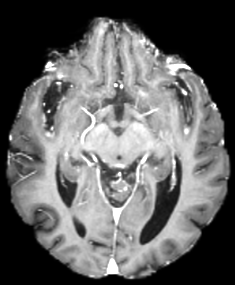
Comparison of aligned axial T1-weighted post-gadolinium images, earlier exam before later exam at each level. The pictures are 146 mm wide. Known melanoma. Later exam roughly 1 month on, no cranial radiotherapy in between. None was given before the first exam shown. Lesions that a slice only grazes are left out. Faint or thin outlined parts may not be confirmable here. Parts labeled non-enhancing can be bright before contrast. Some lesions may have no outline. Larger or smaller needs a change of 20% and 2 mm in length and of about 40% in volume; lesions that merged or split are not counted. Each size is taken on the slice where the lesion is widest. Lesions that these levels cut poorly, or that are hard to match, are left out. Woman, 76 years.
Level 1, earlier: lesion in the left temporo-insular region, 47 mm.
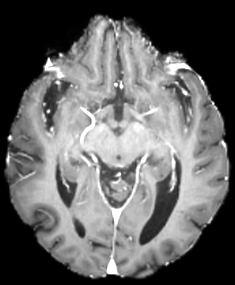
Level 1, later: the lesion in the left temporo-insular region has a volume of 0.15 mL, previously 0.38 mL.
Lesions described: one.